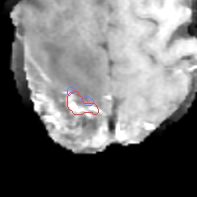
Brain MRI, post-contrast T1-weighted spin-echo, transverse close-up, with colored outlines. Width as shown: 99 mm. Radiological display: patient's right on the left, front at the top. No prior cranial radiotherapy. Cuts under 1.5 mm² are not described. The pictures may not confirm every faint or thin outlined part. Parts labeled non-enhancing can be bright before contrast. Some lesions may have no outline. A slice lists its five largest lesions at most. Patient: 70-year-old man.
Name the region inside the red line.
Postoperative cavity in the right frontoparietal region, 17 × 10 mm.
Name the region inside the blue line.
Enhancement along the surgical cavity in the right frontoparietal region measures 14 × 4 mm in two parts. Its enhancement is faint at this level.